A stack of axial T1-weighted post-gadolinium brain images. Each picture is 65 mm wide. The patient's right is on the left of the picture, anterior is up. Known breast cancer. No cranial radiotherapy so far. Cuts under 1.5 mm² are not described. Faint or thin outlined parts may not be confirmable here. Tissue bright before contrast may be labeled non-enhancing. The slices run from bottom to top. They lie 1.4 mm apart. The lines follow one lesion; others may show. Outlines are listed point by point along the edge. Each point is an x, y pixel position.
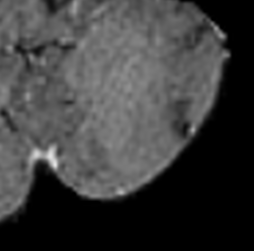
Slice 1: the lesion has no outline here.
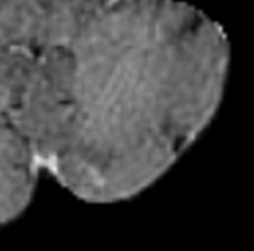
Slice 2: 9 × 4 mm, faint, outline (77, 159) (83, 159) (87, 164) (94, 164) (101, 171) (104, 185) (98, 187) (91, 179) (86, 178) (84, 172) (76, 168).
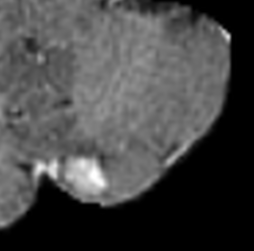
Slice 3: 13 × 10 mm, outline (69, 156) (94, 156) (100, 159) (104, 173) (109, 176) (109, 191) (99, 195) (77, 192) (65, 177).
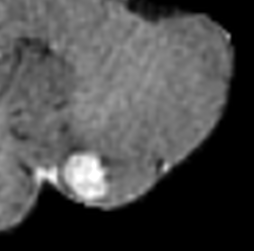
Slice 4: 14 × 11 mm, outline (76, 150) (95, 151) (101, 164) (109, 168) (108, 195) (84, 198) (66, 184) (59, 168).
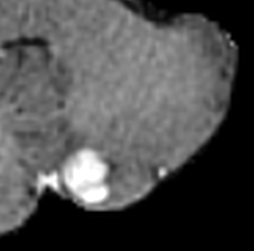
Slice 5: 15 × 12 mm, outline (77, 147) (99, 150) (110, 165) (110, 197) (103, 204) (83, 204) (59, 177).
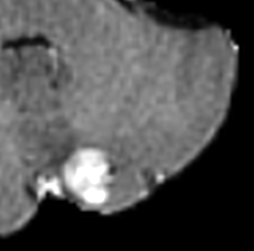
Slice 6: 15 × 13 mm, outline (77, 148) (101, 150) (109, 160) (112, 183) (103, 203) (86, 203) (69, 192) (60, 177) (60, 165).
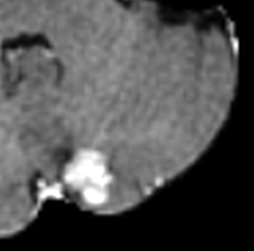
Slice 7: 16 × 13 mm, outline (77, 148) (101, 150) (109, 160) (112, 186) (108, 203) (87, 205) (81, 196) (68, 191) (60, 177) (60, 168).
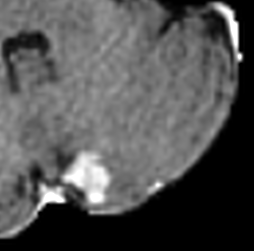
Slice 8: 15 × 12 mm, outline (79, 150) (95, 151) (112, 171) (109, 194) (103, 203) (86, 203) (83, 195) (61, 177).
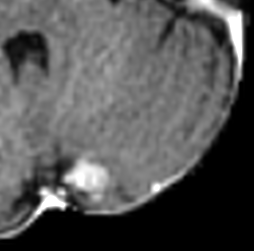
Slice 9: 14 × 13 mm, outline (85, 150) (95, 151) (96, 162) (109, 168) (109, 186) (104, 189) (103, 203) (94, 203) (74, 187) (60, 183) (60, 176).
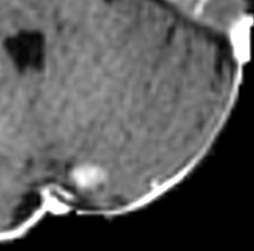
Slice 10: 11 × 9 mm, outline (83, 159) (109, 171) (109, 183) (100, 192) (77, 192) (68, 183) (68, 171).
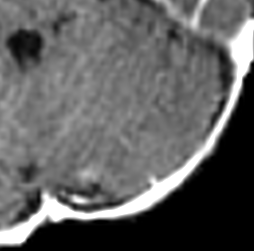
Slice 11: 5 × 4 mm, outline (86, 167) (92, 167) (96, 172) (91, 184) (84, 184) (76, 177) (77, 170).
The images show an enhancing metastasis in the left cerebellar hemisphere. Overall size: 16 × 13 mm axially, 13 mm craniocaudally; volume 1.2 mL.